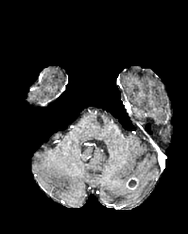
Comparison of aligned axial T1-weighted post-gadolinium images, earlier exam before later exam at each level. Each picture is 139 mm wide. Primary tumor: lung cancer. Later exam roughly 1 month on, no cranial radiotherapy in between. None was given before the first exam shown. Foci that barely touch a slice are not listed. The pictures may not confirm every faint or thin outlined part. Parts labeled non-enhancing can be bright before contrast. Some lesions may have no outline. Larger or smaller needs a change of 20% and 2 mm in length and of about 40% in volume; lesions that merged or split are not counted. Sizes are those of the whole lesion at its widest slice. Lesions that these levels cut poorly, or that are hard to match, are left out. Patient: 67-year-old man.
Level 1, earlier: lesion in the left cerebellar hemisphere, 11 mm.
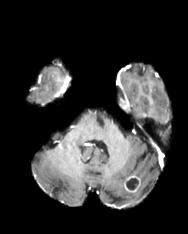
Level 1, later: the lesion in the left cerebellar hemisphere increased from 11 to 15 mm.
Outlined metastases on the whole exam: one earlier, one now. Their volume is 1.0 mL, previously 0.49 mL. Among the lesions described: one larger.